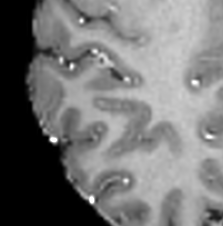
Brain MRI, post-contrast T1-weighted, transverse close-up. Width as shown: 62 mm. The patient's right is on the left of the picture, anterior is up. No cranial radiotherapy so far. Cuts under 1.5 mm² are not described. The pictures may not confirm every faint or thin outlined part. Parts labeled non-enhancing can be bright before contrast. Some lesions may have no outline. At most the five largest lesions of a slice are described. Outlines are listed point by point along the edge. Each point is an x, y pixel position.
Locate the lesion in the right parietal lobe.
Outline 100,52 108,53 113,61 112,68 93,67 93,59.
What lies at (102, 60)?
An enhancing nodule in the right parietal lobe measures 6 × 5 mm.
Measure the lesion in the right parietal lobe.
About 6 × 5 mm.